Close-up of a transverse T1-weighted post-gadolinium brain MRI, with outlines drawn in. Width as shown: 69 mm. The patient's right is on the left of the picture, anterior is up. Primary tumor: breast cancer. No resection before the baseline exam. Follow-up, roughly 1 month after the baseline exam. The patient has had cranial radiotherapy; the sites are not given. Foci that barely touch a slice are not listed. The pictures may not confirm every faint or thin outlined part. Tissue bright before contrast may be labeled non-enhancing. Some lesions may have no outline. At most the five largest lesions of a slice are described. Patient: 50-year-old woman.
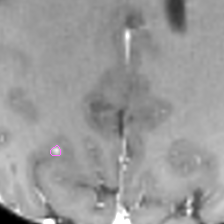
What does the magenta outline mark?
There is a metastasis in the right parietal lobe, measuring 3 mm.